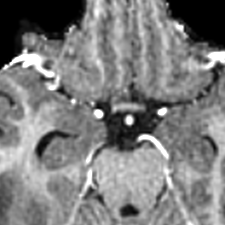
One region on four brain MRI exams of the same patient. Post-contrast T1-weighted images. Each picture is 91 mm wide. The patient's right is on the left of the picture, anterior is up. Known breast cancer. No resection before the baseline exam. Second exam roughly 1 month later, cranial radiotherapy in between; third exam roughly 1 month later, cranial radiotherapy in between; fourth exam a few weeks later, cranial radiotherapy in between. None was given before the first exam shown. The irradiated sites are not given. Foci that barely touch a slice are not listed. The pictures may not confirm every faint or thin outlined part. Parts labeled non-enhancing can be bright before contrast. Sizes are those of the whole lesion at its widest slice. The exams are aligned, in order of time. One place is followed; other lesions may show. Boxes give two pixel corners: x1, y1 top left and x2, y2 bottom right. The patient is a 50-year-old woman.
First exam: no lesion outlined at this place.
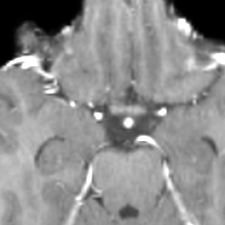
Second exam: no lesion outlined at this place.
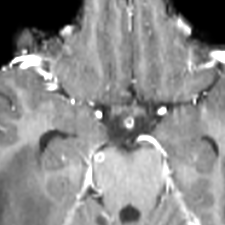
Third exam: 6 × 6 mm, 0.08 mL, box x1=93 y1=152 x2=104 y2=165.
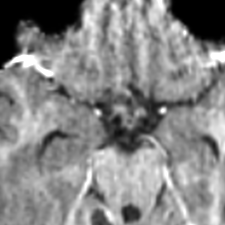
Fourth exam: 6 × 5 mm, 0.04 mL in two parts, parts at box x1=97 y1=159 x2=104 y2=165 and box x1=99 y1=151 x2=104 y2=155.
- A lesion on the right is followed.
- On the second exam, it has no outline yet.
- On the third exam, it is new, measuring 6 mm.
- On the fourth exam, it has a volume of 0.04 mL, previously 0.08 mL.